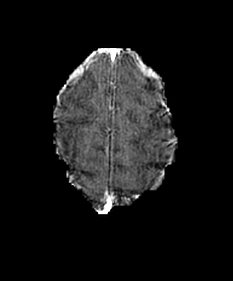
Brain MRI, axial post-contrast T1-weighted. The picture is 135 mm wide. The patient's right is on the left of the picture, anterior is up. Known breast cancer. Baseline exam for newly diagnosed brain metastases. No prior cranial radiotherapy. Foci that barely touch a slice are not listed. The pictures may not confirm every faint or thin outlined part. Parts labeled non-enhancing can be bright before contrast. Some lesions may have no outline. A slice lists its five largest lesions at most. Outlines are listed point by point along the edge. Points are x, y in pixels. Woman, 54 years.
Three lesions are outlined on this slice. A sheet-like enhancing lesion, 46 mm from end to end in two parts, lies over the right frontal region. In the picture: parts at outline 54,107 57,107 57,111 56,112 56,117 53,118 and outline 93,51 95,51 95,54 93,56 93,59 92,59 84,68 84,74 81,76 77,77 73,81 70,81 69,82 62,95 59,97 59,105 57,105 57,95 59,93 59,91 66,83 67,80 69,78 69,76 75,70 75,69 76,69 77,67 89,56 89,54 90,53 92,53. There is a plaque-like enhancing deposit over the left frontal region, measuring 20 mm long and up to 6 mm thick. Position: outline 137,57 142,58 145,65 147,65 154,71 156,71 162,77 162,81 160,80 154,80 151,77 144,76 142,74 141,70 136,65 136,63 139,62 136,58. Over the left cerebral hemisphere there is a thin, surface-based enhancing metastasis, 21 mm from end to end in two parts. In the picture: parts at outline 163,169 165,170 165,175 164,176 164,179 162,182 162,184 156,190 151,190 151,187 153,186 156,183 156,181 160,178 162,174 and outline 170,160 173,161 170,165 167,165 168,161.